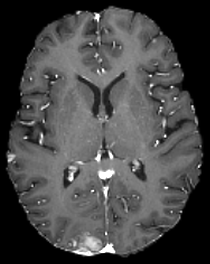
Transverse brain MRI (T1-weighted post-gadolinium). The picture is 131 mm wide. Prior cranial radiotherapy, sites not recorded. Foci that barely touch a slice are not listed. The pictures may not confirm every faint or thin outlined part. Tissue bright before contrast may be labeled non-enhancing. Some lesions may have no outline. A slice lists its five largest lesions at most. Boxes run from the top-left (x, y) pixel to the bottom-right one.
{"lesions on this slice": 3, "lesion 1": "enhancing lesion in the right temporal lobe, 6 × 5 mm; box (8, 153) to (16, 162)", "lesion 2": "metastatic lesion in the right occipital lobe, 19 × 15 mm, with a part labeled non-enhancing; box (72, 233) to (101, 255)", "lesion 3": "faint lesion in the left frontal lobe, 4 mm; box (151, 38) to (157, 43)"}